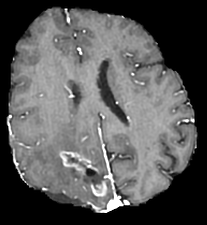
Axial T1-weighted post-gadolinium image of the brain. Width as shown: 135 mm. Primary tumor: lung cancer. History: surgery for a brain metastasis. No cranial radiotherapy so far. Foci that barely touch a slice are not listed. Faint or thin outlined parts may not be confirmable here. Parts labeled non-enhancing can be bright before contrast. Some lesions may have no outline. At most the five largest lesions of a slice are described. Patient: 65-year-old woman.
There is a surgical cavity in the right parieto-occipital region, 22 × 15 mm on this slice. Enhancement along the surgical cavity in the right frontoparietal region measures 41 × 16 mm in two parts.